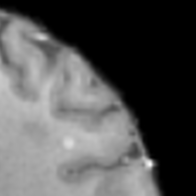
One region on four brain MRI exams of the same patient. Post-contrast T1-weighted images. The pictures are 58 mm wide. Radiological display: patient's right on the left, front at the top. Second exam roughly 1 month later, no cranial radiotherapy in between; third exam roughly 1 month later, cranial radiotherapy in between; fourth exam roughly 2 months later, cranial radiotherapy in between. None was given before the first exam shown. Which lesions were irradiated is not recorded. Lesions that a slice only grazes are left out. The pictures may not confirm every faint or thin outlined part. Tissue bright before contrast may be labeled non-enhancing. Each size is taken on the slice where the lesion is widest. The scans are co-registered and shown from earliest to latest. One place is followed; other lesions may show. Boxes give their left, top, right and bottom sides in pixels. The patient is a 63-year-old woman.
First exam: 5 mm, 0.03 mL, faint, box left=64, top=135, right=73, bottom=150.
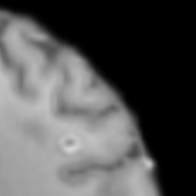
Second exam: 7 × 7 mm, 0.17 mL, faint, box left=57, top=133, right=81, bottom=154.
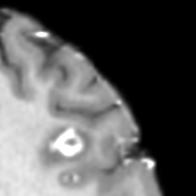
Third exam: 12 × 9 mm, 0.45 mL, box left=54, top=128, right=83, bottom=154.
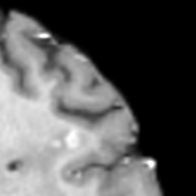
Fourth exam: 7 × 6 mm, 0.15 mL in two parts, box left=64, top=133, right=81, bottom=150.
- The images follow a lesion in the left frontal lobe.
- On the second exam, it has grown from 5 to 7 mm (volume 0.03 to 0.17 mL).
- On the third exam, it increased from 7 to 12 mm (volume 0.17 to 0.45 mL).
- On the fourth exam, it has a volume of 0.15 mL, previously 0.45 mL.